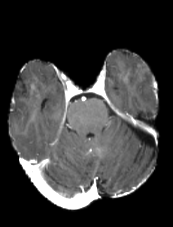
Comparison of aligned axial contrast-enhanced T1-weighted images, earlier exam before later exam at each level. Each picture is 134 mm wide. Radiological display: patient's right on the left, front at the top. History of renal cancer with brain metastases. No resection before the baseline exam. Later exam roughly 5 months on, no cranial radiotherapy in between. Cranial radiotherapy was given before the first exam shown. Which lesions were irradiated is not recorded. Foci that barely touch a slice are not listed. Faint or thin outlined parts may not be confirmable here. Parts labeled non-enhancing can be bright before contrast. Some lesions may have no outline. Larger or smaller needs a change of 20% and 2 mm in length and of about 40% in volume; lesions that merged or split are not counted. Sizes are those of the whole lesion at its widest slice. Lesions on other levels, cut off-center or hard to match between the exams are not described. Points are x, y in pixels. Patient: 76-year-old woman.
Level 1, earlier: lesion over the left temporal region, 16 mm, (154, 83).
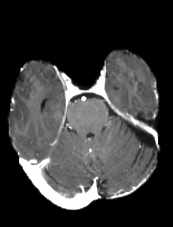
Level 1, later: the lesion over the left temporal region has a volume of 0.21 mL, previously 0.48 mL, parts at (154, 85) and (155, 91).
Findings: Outlined metastases on the whole exam: one earlier, two now. Their volume is 0.21 mL, previously 0.48 mL.